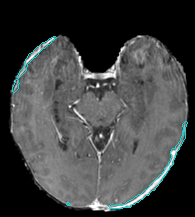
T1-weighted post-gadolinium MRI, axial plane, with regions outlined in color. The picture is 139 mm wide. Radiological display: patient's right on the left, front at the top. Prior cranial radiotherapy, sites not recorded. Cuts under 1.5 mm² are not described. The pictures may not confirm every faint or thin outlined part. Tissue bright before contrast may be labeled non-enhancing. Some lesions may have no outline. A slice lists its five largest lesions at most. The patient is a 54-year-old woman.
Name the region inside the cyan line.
Over the right cerebral hemisphere there is a sheet-like enhancing lesion, 120 mm from end to end in three parts. There is a plaque-like enhancing deposit over the left cerebral hemisphere, measuring 82 mm long and up to 4 mm thick.